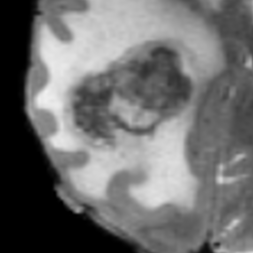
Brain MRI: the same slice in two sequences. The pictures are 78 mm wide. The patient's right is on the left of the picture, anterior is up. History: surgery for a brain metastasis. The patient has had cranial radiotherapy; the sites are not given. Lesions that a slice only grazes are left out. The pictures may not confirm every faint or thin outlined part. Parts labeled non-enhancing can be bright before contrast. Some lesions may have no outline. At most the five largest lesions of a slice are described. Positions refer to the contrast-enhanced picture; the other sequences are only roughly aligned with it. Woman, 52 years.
T2-weighted image.
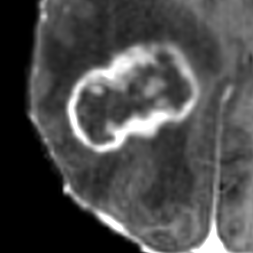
Post-contrast T1-weighted image.
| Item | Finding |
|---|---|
| Lesion 1 | ring-enhancing metastasis in the right cerebral hemisphere, 44 × 30 mm, rim-enhancing, edema 75 × 61 mm |